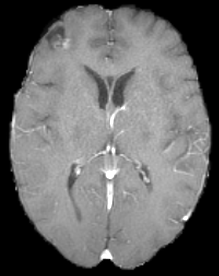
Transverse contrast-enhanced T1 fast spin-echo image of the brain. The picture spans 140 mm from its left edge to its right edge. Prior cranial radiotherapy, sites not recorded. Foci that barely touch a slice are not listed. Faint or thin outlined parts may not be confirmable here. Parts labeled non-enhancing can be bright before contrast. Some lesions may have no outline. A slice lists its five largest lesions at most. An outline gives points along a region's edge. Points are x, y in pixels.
A resection cavity of 19 × 14 mm lies in the right frontal lobe. Position: outline (60, 23) (63, 23) (63, 25) (66, 28) (67, 43) (66, 46) (61, 48) (60, 50) (52, 51) (45, 45) (44, 40) (48, 36) (48, 34) (54, 30). In the right frontal lobe there is enhancing tissue at the cavity margin, 11 mm long and up to 4 mm thick. Its enhancement is faint at this level. In the picture: outline (66, 44) (69, 44) (69, 51) (65, 50) (56, 55) (56, 51) (59, 50) (60, 48) (64, 47).